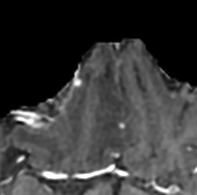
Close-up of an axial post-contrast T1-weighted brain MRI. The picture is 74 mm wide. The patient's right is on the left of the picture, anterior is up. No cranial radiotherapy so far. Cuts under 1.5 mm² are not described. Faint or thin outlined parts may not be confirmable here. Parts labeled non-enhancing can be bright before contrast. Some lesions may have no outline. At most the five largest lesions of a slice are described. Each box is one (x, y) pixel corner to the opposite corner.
At the surface of the right frontal lobe there is an enhancing nodule, 4 mm. Position: box (73, 78) to (82, 87). There is an enhancing nodule in the paramedian frontal region, measuring 3 mm. Position: box (119, 123) to (125, 129).